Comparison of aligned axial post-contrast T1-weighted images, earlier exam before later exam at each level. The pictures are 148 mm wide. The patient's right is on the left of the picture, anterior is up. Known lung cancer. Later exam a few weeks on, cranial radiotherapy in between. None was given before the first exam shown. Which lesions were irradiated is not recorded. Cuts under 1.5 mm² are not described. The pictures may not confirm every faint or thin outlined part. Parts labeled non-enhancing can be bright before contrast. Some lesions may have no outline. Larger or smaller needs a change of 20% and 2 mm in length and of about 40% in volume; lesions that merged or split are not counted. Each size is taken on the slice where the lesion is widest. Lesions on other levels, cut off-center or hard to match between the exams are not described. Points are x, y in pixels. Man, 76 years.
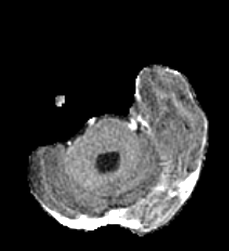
Level 1, earlier: lesion in the left posterior fossa, 10 mm, (133, 125).
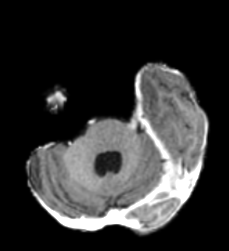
Level 1, later: the lesion in the left posterior fossa measures 7 mm against 10 mm before (volume 0.10 to 0.07 mL), (132, 125).
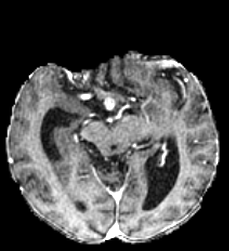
Level 2, earlier: lesion near the midline, 10 mm, (109, 102).
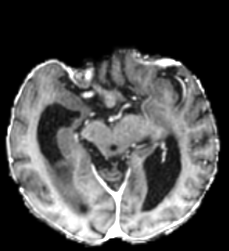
Level 2, later: the lesion near the midline measures 10 mm, previously 10 mm (volume 0.34 to 0.39 mL), (109, 100).
Findings: Lesions described: two.